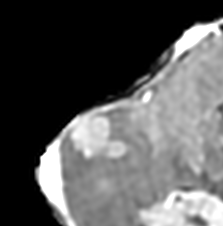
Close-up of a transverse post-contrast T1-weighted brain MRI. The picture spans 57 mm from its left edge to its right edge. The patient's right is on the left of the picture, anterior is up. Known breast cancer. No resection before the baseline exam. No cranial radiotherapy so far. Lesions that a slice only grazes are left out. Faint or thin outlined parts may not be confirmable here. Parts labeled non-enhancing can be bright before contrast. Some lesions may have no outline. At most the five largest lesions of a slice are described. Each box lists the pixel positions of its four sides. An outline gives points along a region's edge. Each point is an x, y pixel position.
There is a metastasis in the right posterior fossa, measuring 16 × 13 mm. Position: outline (88, 112) (106, 115) (112, 124) (112, 136) (125, 142) (126, 151) (120, 161) (109, 161) (100, 153) (85, 161) (74, 148) (68, 132) (73, 122). A faint lesion in the right cerebellar hemisphere measures 3 mm. In the picture: box left=98, top=180, right=109, bottom=192. An enhancing metastasis, 22 × 12 mm in the part shown, lies in the right cerebellar hemisphere. A non-enhancing core lies within it. Location in the picture: outline (192, 188) (222, 197) (222, 225) (141, 225) (142, 207).